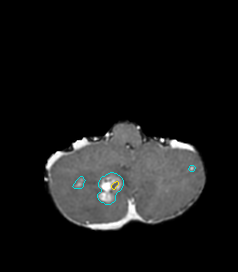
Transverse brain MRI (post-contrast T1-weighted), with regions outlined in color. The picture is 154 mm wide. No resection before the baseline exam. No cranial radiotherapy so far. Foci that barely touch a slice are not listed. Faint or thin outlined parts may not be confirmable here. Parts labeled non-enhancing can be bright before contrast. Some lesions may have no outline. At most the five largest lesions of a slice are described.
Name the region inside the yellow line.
The non-enhancing core, 5 × 3 mm.
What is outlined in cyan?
A faint lesion, 9 × 6 mm, lies in the right cerebellar hemisphere. An enhancing lesion in the medial cerebellum, mostly on the right measures 21 × 16 mm. It is partly non-enhancing. In the left cerebellar hemisphere there is an enhancing nodule, 4 mm.